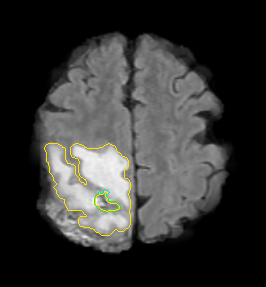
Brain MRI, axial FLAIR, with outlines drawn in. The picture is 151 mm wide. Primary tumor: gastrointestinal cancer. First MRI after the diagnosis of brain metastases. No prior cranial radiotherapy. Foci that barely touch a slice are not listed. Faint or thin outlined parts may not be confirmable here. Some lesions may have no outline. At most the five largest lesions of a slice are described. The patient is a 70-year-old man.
Cyan: tumor; green: surgical cavity; yellow: edema.
There is a surgical cavity in the right frontoparietal region, 15 × 9 mm on this slice. T2/FLAIR-bright signal of 66 × 46 mm, edema or treatment change, borders it. In the right frontoparietal region there is outlined tumor tissue, 3 mm. The bright signal around the cavity reaches it.